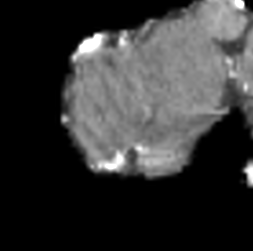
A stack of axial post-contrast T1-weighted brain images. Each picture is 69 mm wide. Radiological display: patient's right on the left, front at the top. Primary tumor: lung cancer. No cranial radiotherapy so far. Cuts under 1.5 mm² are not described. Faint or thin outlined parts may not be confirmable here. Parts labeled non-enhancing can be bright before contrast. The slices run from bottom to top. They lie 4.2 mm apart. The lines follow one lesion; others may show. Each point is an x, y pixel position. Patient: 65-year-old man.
Slice 1: the lesion has no outline here.
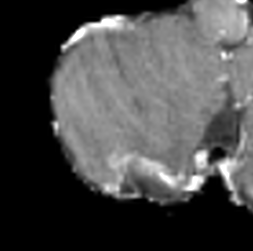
Slice 2: 21 × 9 mm in two parts, parts at (116, 162) and (161, 172).
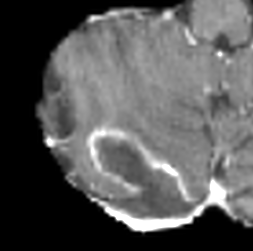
Slice 3: 35 mm long and up to 5 mm thick, (156, 163).
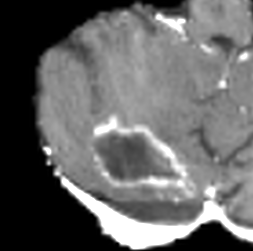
Slice 4: 35 × 20 mm in two parts, parts at (111, 123) and (164, 167).
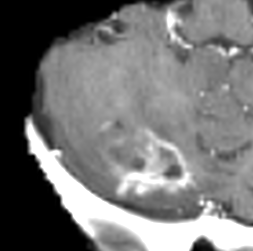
Slice 5: 31 × 21 mm in two parts, parts at (105, 126) and (148, 144).
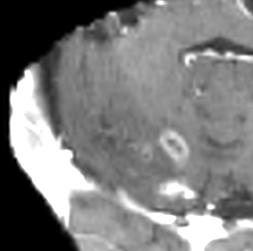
Slice 6: 21 × 13 mm in two parts, parts at (173, 146) and (172, 189).
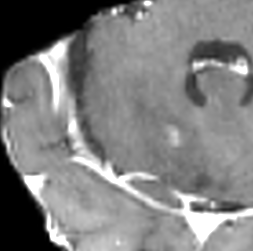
Slice 7: 8 × 5 mm, (174, 137).
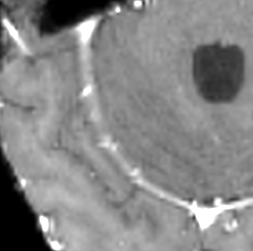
Slice 8: the lesion has no outline here.
- The images show enhancing tissue at the cavity margin in the right cerebellar hemisphere.
- It extends over 35 mm in the axial plane and 27 mm in height; volume 3.7 mL.